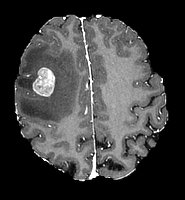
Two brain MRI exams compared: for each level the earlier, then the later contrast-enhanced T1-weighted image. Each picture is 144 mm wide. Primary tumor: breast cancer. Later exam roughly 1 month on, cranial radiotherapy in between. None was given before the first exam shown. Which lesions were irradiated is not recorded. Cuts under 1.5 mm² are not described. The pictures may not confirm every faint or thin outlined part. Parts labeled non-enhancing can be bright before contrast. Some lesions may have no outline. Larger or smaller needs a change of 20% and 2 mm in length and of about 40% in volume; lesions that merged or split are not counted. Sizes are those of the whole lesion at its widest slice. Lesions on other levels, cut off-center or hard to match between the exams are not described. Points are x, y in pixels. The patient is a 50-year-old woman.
Level 1, earlier: lesion in the right frontal lobe, 24 mm.
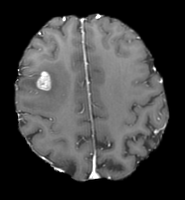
Level 1, later: the lesion in the right frontal lobe is smaller: 17 mm, previously 24 mm (volume 3.8 to 1.8 mL).
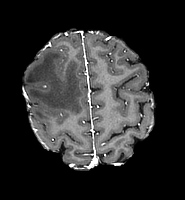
Level 2, earlier: no lesion outlined.
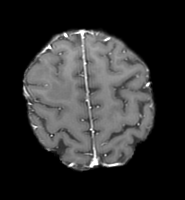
Level 2, later: the lesion in the left parietal lobe is new, measuring 3 mm, (119, 155).
Among the lesions described: one smaller and one new.